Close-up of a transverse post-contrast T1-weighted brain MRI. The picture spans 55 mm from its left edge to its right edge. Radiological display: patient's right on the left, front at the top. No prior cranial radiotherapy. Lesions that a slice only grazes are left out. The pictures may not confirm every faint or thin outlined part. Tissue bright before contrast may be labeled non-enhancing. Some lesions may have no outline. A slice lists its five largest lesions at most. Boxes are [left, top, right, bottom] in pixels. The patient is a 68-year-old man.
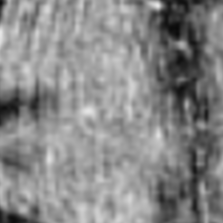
- A metastasis in the right frontal lobe measures 4 mm. Position: box [84, 106, 95, 118].